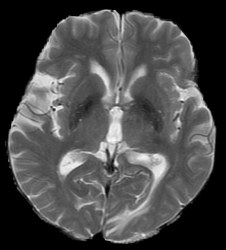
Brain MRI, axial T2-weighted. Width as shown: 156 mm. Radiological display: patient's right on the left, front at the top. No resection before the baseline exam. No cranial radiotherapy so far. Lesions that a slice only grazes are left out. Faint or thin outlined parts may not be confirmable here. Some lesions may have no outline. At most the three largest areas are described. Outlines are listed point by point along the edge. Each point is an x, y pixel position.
Findings: Edema of 54 × 17 mm is seen at this level, with no outlined lesion in it. Extent of the bright signal: outline 155,180 160,181 160,185 157,188 152,203 152,210 146,216 134,221 125,230 121,237 115,236 106,238 106,221 120,212 127,204 134,207 146,196 152,182.